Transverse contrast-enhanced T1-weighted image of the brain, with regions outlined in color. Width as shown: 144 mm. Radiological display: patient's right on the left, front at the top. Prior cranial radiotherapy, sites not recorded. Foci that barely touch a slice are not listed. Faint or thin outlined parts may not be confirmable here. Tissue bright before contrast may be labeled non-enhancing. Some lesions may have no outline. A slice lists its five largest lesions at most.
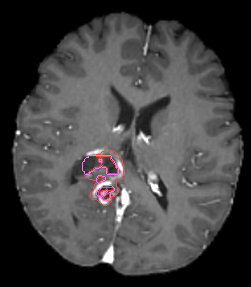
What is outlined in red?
Enhancing tissue at the cavity margin, 32 × 22 mm, lies in the right cerebral hemisphere. Enhancement along the surgical cavity, 3 mm, lies in the right deep gray matter. It is faint on this slice.
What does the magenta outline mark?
A resection cavity of 21 × 15 mm lies in the right cerebral hemisphere. A resection cavity of 5 × 4 mm lies in the right cerebral hemisphere.